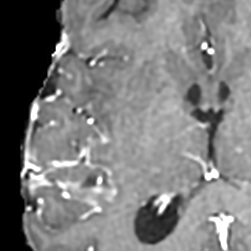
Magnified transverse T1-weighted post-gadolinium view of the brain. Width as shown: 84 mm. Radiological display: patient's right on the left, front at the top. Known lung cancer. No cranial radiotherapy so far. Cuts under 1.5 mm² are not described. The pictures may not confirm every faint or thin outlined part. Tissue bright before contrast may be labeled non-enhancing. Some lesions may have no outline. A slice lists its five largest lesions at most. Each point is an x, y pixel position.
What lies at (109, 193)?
An enhancing mass in the right cerebral hemisphere measures 34 × 26 mm in six parts.